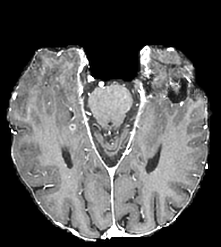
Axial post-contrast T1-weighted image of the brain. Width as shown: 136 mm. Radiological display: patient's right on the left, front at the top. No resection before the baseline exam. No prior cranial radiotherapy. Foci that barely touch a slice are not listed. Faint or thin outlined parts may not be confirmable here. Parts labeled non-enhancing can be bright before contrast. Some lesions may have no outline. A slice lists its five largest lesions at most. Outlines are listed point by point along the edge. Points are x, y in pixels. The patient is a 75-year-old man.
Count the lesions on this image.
One: 6 × 6 mm in the right temporal lobe.
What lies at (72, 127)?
There is an enhancing nodule in the right temporal lobe, measuring 6 × 6 mm.